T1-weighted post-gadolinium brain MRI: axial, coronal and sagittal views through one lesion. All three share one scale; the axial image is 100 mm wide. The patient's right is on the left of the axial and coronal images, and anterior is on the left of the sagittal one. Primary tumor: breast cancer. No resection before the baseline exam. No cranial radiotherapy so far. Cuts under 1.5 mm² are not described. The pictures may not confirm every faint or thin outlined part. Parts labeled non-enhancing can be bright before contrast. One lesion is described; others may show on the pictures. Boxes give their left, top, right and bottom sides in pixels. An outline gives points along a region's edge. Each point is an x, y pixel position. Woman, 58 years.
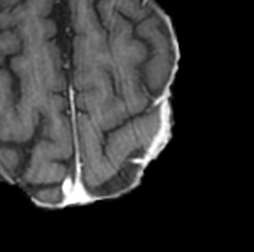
Axial: 35 mm long and up to 5 mm thick, outline (167, 83) (170, 84) (168, 100) (170, 103) (170, 131) (172, 137) (162, 147) (162, 151) (158, 156) (143, 167) (145, 152) (161, 127) (161, 96).
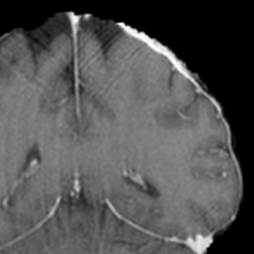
Coronal: 34 mm long and up to 4 mm thick, outline (119, 23) (130, 26) (138, 33) (144, 33) (150, 38) (156, 39) (164, 47) (167, 47) (173, 51) (188, 73) (181, 74) (167, 57) (154, 51) (146, 43) (130, 34) (125, 33).
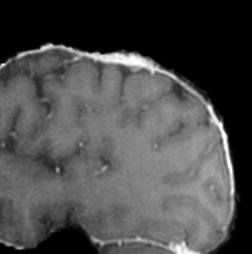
Sagittal: 26 mm long and up to 6 mm thick, box left=87, top=53, right=152, bottom=67.
Findings: There is a plaque-like enhancing deposit over the left frontoparietal region. It extends over 35 mm in the axial plane and 20 mm in height; volume 1.7 mL.